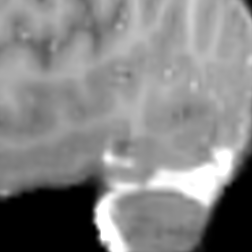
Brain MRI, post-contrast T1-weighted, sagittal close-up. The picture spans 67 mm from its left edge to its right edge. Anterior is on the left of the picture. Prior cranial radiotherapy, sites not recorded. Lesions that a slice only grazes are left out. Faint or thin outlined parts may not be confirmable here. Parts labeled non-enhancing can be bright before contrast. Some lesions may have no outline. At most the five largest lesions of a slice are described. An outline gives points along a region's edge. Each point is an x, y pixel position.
{"lesion 1": "enhancement along the surgical cavity in the right temporal lobe, 9 × 5 mm; outline (108, 150) (112, 150) (114, 156) (135, 162) (135, 169) (115, 170) (105, 167) (102, 156)"}